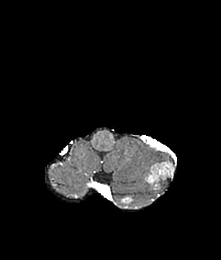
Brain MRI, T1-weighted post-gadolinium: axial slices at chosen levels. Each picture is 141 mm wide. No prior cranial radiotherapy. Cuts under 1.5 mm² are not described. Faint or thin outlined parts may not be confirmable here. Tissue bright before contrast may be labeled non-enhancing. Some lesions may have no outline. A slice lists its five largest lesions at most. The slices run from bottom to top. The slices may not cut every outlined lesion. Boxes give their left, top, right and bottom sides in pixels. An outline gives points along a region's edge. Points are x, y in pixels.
Slice 1: Enhancing lesion in the left cerebellar hemisphere, 8 × 5 mm, (126, 200); metastasis in the left cerebellar hemisphere, 24 × 18 mm, (160, 171).
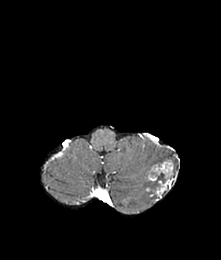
Slice 2: Faint lesion in the left cerebellar hemisphere, 2 mm, (123, 200); metastasis in the left cerebellar hemisphere, 28 × 18 mm, (161, 174).
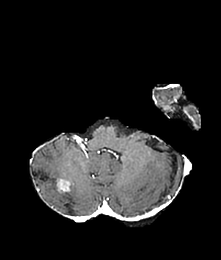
Slice 3: Enhancing lesion in the right cerebellar hemisphere, 12 × 11 mm, (63, 185).
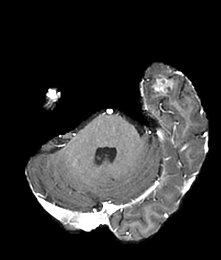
Slice 4: Metastasis in the left temporal lobe, 15 × 14 mm, (163, 85).
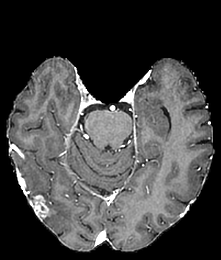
Slice 5: Enhancing metastasis near the tentorium on the right, 18 × 14 mm, (42, 211).
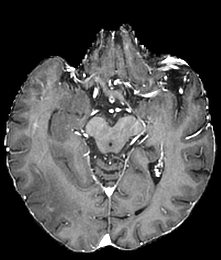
Slice 6: Enhancing metastasis in the right temporal lobe, 4 mm, (35, 124); poorly enhancing lesion near the tentorium on the right, 6 × 2 mm, (47, 206).
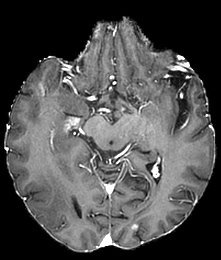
Slice 7: Enhancing lesion in the left occipital lobe, 5 × 5 mm, (135, 227).
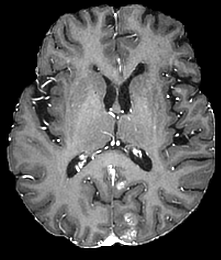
Slice 8: Metastasis in the paramedian parietal region, 8 × 6 mm, (120, 185); enhancing metastasis in the left parieto-occipital region, 20 × 11 mm, (129, 218); enhancing nodule in the left frontal lobe, 4 mm, (178, 90).
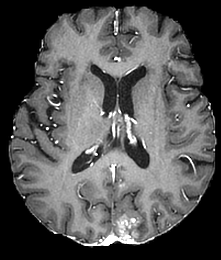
Slice 9: Enhancing mass in the left parieto-occipital region, 23 × 19 mm, (126, 225); enhancing lesion in the paramedian parietal region, 4 mm, (121, 185).
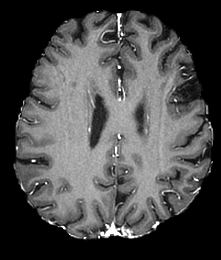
Slice 10: Metastasis in the left parieto-occipital region, 5 × 3 mm, (129, 232).
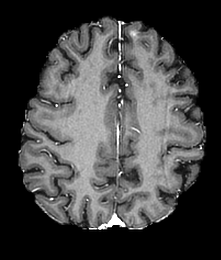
Slice 11: Metastasis in the left frontal lobe, 6 × 5 mm, (132, 33).
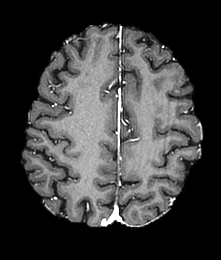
Slice 12: No lesion marked on this slice.
Outlined metastases on these slices: 11. The largest by volume, 23 × 19 mm, is in the left parieto-occipital region.